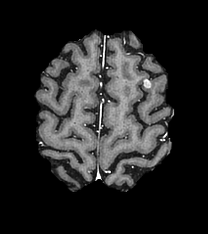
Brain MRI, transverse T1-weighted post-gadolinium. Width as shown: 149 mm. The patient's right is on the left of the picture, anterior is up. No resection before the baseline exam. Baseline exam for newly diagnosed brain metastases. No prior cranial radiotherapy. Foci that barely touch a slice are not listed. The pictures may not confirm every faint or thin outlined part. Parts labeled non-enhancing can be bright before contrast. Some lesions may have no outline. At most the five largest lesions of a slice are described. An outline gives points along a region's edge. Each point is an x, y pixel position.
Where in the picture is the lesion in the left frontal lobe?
Outline (144, 79) (149, 79) (152, 82) (151, 89) (146, 89) (144, 87).
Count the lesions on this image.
One: 8 × 6 mm in the left frontal lobe.
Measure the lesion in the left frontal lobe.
About 8 × 6 mm.